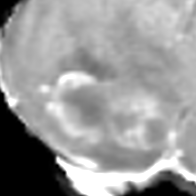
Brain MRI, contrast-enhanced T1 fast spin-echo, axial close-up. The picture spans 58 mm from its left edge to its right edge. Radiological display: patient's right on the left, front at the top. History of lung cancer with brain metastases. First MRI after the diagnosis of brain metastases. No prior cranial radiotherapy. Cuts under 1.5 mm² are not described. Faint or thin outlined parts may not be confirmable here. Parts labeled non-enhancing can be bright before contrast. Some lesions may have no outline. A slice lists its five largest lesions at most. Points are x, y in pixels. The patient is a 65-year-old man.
- There is a surgical cavity in the right cerebellar hemisphere, 42 × 26 mm on this slice. Position: (85, 103).
- In the right cerebellar hemisphere there is enhancing tissue at the cavity margin, 34 × 16 mm in five parts. Its enhancement is faint at this level. In the picture: largest parts at (117, 82) and (151, 100) and (145, 129).